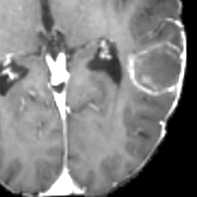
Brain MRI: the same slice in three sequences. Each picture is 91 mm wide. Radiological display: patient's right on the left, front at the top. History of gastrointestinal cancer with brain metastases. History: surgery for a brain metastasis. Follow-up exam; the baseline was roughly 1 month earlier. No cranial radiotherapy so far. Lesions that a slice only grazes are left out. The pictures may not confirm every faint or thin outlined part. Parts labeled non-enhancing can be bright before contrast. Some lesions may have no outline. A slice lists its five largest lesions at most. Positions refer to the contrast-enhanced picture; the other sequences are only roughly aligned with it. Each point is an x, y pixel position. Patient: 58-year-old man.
Contrast-enhanced T1-weighted image.
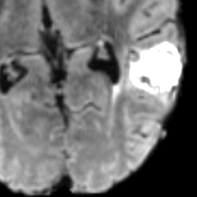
T2 FLAIR image.
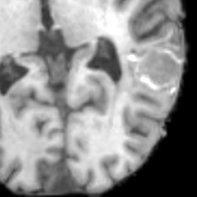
Unenhanced T1-weighted image.
Findings: Postoperative cavity in the left temporal lobe, 26 × 22 mm. T2/FLAIR-bright signal of 27 × 13 mm, edema or treatment change, borders it. Position: (159, 69). In the left temporal lobe there is enhancing tissue at the cavity margin, 29 × 28 mm in two parts. The same patch of bright signal touches it. Position: parts at (129, 67) and (144, 51).
Impression: Enhancing tissue at the cavity margin in the left temporal lobe.